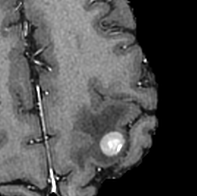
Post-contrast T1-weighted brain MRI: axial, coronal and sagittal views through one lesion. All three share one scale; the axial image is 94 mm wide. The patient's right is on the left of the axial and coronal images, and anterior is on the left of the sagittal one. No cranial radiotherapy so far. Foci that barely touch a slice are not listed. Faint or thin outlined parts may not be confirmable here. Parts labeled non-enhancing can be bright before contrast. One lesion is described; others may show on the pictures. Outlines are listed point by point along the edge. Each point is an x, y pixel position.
Axial: 13 × 12 mm, outline (108, 132) (120, 132) (125, 137) (123, 151) (112, 157) (104, 155) (99, 147) (101, 137).
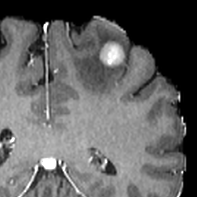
Coronal: 13 × 13 mm, outline (107, 41) (115, 41) (123, 46) (126, 58) (118, 66) (104, 66) (99, 58) (101, 47).
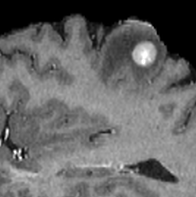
Sagittal: 14 × 13 mm, outline (141, 41) (152, 41) (156, 47) (156, 59) (150, 66) (138, 66) (132, 60) (133, 47).
Findings: There is an enhancing lesion in the left frontoparietal region. It measures 13 × 12 mm in the axial plane and 13 mm in total height, with a volume of 0.94 mL.